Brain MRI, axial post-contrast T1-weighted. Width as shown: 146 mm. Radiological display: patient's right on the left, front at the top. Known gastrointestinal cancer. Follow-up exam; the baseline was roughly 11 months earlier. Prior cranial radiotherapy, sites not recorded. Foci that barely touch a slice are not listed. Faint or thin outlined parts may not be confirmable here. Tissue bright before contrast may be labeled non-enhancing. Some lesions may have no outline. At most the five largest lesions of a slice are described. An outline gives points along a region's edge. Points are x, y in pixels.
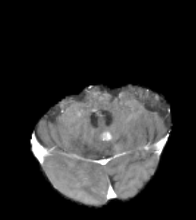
A lesion, 11 × 8 mm, lies in the cerebellum near the midline. It has a part labeled non-enhancing. Location in the picture: outline 103,131 110,131 111,134 113,135 113,139 110,141 101,141 98,136.